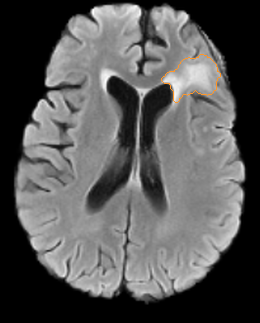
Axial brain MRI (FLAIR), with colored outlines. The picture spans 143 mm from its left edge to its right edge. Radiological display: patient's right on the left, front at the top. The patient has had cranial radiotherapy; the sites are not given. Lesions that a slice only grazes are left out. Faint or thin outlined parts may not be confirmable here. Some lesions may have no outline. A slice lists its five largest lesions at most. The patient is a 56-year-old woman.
Orange: FLAIR-bright signal (edema or treatment change).